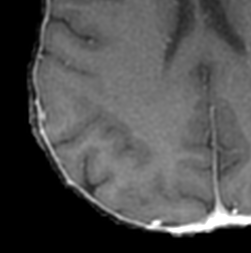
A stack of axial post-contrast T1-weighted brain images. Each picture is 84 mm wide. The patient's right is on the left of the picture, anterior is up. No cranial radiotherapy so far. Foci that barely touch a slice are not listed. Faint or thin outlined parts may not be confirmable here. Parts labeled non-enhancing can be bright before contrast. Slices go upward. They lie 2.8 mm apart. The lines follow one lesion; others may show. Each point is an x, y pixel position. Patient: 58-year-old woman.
Slice 1: the lesion has no outline here.
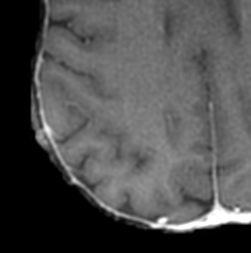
Slice 2: 7 × 2 mm, faint, (41, 137).
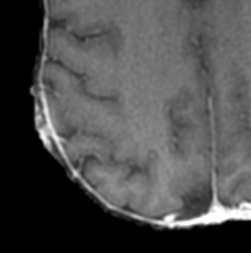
Slice 3: 13 mm long and up to 3 mm thick, (42, 132).
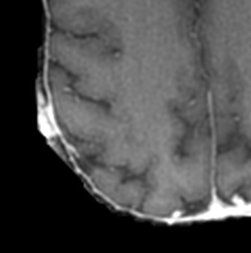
Slice 4: 18 mm long and up to 6 mm thick, (47, 125).
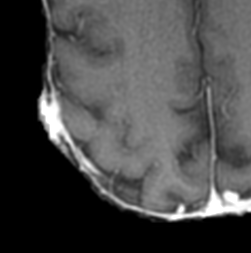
Slice 5: 19 mm long and up to 6 mm thick, (52, 112).
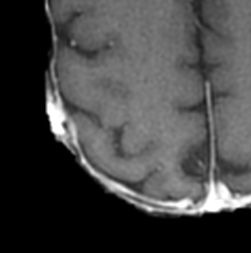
Slice 6: 20 × 8 mm, (62, 127).
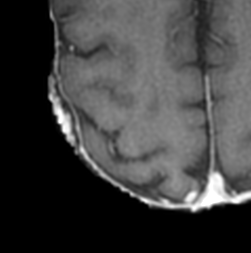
Slice 7: 18 mm long and up to 4 mm thick, (64, 120).
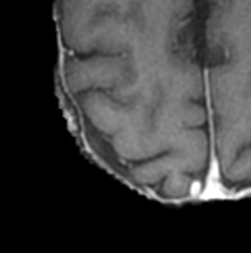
Slice 8: 7 × 4 mm, (71, 126).
{"lesion": "plaque-like enhancing deposit over the right parietal region", "size": "20 mm in the axial plane and 18 mm in height, 1.0 mL"}